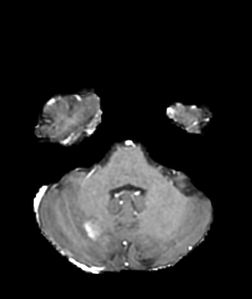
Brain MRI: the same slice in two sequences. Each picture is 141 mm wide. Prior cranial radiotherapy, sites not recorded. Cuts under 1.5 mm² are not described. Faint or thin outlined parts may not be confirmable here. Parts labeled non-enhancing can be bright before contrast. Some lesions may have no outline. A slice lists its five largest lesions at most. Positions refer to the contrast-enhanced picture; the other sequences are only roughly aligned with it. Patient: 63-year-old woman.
T1-weighted post-gadolinium image.
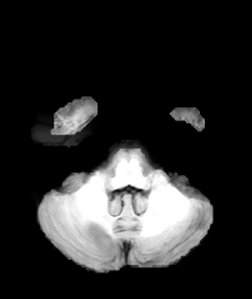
Unenhanced T1-weighted image.
There is a metastatic lesion in the right cerebellar hemisphere, measuring 17 × 10 mm in three parts.